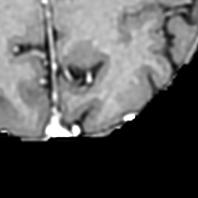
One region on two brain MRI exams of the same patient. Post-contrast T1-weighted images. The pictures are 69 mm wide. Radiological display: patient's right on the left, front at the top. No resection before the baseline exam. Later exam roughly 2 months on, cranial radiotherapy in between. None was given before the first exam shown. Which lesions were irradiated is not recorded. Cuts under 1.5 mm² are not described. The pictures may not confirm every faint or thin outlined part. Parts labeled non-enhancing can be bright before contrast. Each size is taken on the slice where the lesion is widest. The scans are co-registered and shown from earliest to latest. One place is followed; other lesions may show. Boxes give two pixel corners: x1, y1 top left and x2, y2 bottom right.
First exam: 3 mm, 0.006 mL, faint, box x1=133 y1=76 x2=138 y2=83.
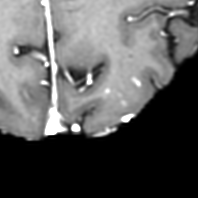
Second exam: 5 mm, 0.02 mL, box x1=133 y1=78 x2=143 y2=88.
{"lesion": "lesion in the left parietal lobe", "second exam": "measures 5 mm against 3 mm before (volume 0.006 to 0.02 mL)"}